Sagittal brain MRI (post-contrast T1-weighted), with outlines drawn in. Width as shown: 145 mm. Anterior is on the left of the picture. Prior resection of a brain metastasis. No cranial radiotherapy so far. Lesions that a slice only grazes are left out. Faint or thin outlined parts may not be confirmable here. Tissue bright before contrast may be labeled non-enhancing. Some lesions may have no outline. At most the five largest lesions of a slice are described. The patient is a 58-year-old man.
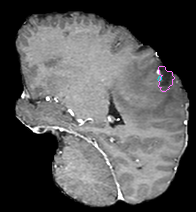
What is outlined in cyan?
In the right frontoparietal region there is enhancing tissue at the cavity margin, 3 mm. It barely stands out from the surrounding brain here.
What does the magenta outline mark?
A resection cavity of 18 × 12 mm lies in the right frontoparietal region.